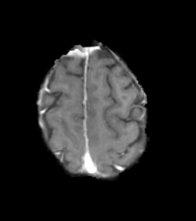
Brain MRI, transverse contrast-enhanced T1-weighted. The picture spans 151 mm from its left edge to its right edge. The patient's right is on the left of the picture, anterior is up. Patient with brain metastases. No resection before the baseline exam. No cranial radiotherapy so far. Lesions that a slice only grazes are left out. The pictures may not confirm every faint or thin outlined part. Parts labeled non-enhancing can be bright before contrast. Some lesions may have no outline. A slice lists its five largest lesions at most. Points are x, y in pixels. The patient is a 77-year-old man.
- Over the paramedian frontal region there is a thin, surface-based enhancing metastasis, 27 × 10 mm. Position: (79, 51).